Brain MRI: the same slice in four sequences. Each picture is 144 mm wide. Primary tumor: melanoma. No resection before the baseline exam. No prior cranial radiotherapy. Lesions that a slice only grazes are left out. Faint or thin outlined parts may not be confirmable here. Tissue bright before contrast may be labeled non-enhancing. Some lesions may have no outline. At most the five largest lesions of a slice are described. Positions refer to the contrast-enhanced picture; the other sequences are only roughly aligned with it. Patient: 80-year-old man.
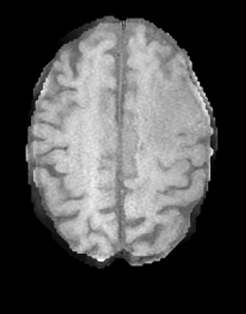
Pre-contrast T1-weighted image.
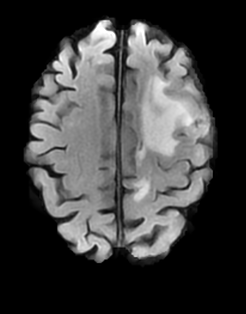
T2 FLAIR image.
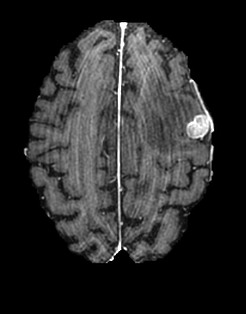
T1-weighted post-gadolinium image.
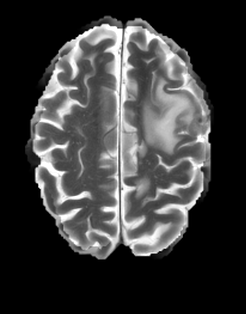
T2-weighted image.
A thin, surface-based enhancing metastasis, 46 mm from end to end in two parts, lies over the left frontal region. Bright T2/FLAIR signal (edema) of 48 × 38 mm surrounds it.